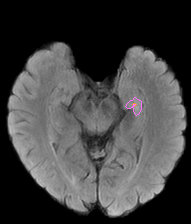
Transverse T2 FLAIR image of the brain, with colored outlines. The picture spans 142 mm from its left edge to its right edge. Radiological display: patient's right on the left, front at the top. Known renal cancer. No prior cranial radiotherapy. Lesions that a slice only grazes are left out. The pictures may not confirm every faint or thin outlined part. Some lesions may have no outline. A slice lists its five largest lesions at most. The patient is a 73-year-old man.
Orange: tumor; magenta: edema.
A metastasis in the left cerebral hemisphere measures 2 mm. T2/FLAIR-bright signal around it, in keeping with edema, spans 13 × 11 mm.